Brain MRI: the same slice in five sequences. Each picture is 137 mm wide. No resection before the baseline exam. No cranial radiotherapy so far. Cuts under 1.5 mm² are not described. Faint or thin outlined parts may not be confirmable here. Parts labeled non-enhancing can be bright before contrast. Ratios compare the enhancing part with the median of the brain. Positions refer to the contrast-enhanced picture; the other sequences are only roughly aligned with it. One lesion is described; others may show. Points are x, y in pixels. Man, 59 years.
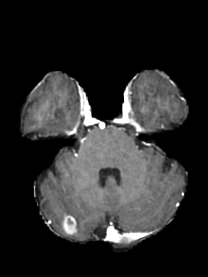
Contrast-enhanced T1-weighted image.
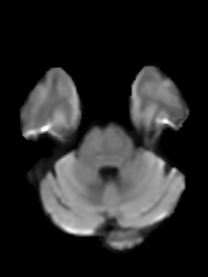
Diffusion-weighted image.
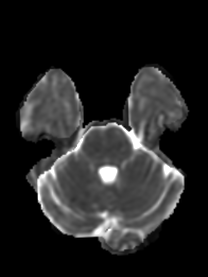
ADC map.
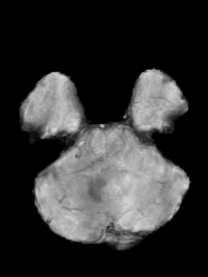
Susceptibility-weighted image.
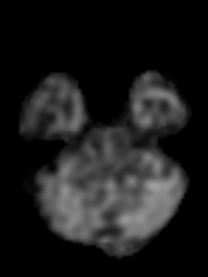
Arterial spin labeling perfusion image.
{"lesion": "metastasis in the right cerebellar hemisphere, 16 × 11 mm, non-enhancing center; (70, 225)", "ADC": "ratio 1.2", "susceptibility": "no marked signal loss", "perfusion": "ratio 1.2"}